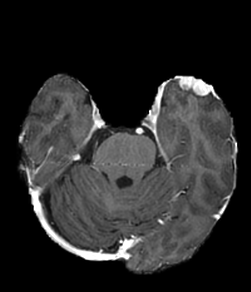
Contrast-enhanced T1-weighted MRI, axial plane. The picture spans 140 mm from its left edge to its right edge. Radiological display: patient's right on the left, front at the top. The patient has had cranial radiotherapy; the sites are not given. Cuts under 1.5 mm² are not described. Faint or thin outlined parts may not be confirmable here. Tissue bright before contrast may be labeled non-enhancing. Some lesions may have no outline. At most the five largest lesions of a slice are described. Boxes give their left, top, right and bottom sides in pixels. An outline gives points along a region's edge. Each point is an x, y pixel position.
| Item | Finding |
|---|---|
| Lesion 1 | plaque-like enhancing deposit over the left frontotemporal region, 47 mm from end to end in three parts; parts at box left=142, top=114, right=157, bottom=128 and outline (167, 79) (170, 79) (170, 82) (168, 83) (167, 85) (166, 85) (164, 87) (164, 92) (162, 96) (162, 100) (160, 102) (158, 102) (157, 101) (157, 95) (158, 94) (158, 88) and box left=175, top=76, right=221, bottom=100 |